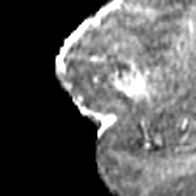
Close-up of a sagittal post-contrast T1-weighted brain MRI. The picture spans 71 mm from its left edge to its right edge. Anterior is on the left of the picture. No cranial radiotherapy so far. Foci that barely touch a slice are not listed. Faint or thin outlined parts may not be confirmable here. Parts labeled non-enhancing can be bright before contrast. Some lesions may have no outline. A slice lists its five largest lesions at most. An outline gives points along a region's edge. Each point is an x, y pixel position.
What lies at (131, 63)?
Enhancing tissue at the cavity margin in the right frontal lobe measures 7 × 4 mm.
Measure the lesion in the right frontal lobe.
About 7 × 4 mm.